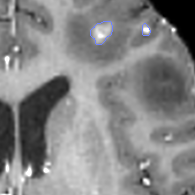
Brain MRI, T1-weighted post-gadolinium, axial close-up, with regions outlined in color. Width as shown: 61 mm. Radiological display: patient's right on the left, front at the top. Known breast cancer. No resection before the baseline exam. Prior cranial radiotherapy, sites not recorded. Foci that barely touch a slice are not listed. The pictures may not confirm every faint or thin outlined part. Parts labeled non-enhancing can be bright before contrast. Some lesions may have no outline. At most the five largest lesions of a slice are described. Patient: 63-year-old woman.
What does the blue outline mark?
A metastatic lesion in the left frontal lobe measures 8 × 6 mm. An enhancing nodule in the left frontal lobe measures 4 mm.